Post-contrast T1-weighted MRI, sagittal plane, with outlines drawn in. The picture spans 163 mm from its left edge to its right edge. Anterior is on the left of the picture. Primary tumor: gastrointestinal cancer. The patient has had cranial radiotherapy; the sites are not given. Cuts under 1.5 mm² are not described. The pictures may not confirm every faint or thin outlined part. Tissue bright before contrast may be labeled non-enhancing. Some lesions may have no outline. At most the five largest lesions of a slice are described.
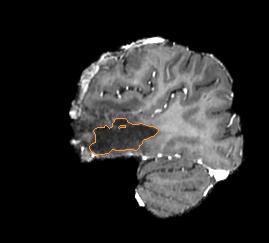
Orange: surgical cavity.
Findings: A resection cavity of 43 × 21 mm lies in the right temporal lobe.